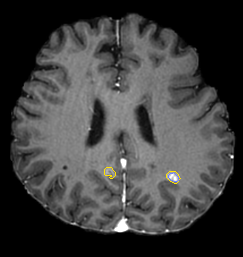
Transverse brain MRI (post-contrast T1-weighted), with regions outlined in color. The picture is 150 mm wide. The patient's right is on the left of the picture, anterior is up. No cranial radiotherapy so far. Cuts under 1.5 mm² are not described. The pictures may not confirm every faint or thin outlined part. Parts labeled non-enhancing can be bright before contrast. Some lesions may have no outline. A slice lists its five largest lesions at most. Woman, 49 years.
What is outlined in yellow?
In the right cerebral hemisphere there is an enhancing lesion, 7 × 6 mm. In the left parietal lobe there is a metastatic lesion, 8 × 7 mm. It has a part labeled non-enhancing.
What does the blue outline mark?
The part labeled non-enhancing, 6 × 4 mm.